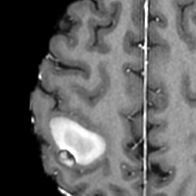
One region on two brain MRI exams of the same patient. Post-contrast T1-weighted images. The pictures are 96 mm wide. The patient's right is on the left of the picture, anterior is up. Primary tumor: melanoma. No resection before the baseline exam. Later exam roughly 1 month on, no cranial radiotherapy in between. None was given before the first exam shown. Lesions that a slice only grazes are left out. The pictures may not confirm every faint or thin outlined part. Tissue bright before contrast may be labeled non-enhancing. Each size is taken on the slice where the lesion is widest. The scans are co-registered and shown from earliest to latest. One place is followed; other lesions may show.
First exam: 32 × 21 mm, 8.4 mL.
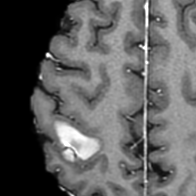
Second exam: 26 × 13 mm, 4.3 mL.
Target: a metastasis in the right frontoparietal region. On the second exam, it measures 26 mm against 32 mm before (volume 8.4 to 4.3 mL).